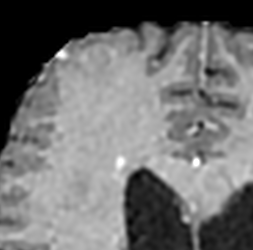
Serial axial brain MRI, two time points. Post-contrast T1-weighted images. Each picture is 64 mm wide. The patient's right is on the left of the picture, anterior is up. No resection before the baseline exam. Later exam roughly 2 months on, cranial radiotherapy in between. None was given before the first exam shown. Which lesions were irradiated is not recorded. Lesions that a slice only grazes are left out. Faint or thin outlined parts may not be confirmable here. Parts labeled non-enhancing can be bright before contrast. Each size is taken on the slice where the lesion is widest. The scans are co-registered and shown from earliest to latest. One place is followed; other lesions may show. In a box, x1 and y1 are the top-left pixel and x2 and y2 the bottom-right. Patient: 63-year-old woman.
First exam: 3 mm, 0.006 mL, box x1=57 y1=52 x2=66 y2=60.
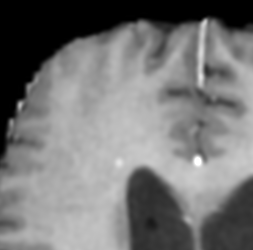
Second exam: no lesion outlined at this place.
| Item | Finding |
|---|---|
| Lesion | metastasis at the surface of the right frontal region |
| Second exam | is not outlined any more (3 mm before) |